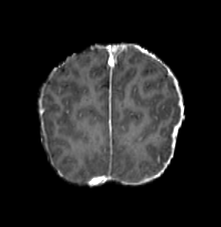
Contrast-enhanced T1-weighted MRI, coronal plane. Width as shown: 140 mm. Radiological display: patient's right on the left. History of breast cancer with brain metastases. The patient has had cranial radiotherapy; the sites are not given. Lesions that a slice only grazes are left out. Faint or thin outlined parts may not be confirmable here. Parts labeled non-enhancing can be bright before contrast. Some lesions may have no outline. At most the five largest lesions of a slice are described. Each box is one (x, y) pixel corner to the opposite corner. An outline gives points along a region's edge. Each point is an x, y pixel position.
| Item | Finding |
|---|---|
| Lesions on this slice | 2 |
| Lesion 1 | plaque-like enhancing deposit over the right parieto-occipital region, 78 mm from end to end in four parts; largest parts at outline 44,83 47,83 48,86 43,95 42,103 43,107 45,108 45,112 43,113 44,115 43,120 47,127 49,149 50,152 52,153 53,163 55,167 52,166 50,157 47,154 47,150 45,146 43,145 45,141 44,136 40,134 42,131 41,130 42,124 40,117 40,96 and outline 54,68 58,68 58,71 55,74 54,78 48,80 50,76 50,74 52,73 and outline 73,53 75,53 75,57 73,60 70,61 69,63 67,63 64,67 60,68 61,64 63,63 63,61 66,60 69,56 71,56 |
| Lesion 2 | plaque-like enhancing deposit over the left cerebral hemisphere, 90 mm from end to end in two parts; parts at (175, 83) and box (131, 43) to (133, 45) |